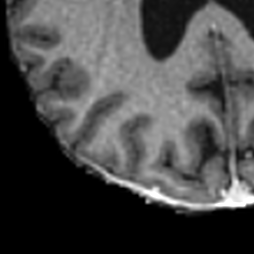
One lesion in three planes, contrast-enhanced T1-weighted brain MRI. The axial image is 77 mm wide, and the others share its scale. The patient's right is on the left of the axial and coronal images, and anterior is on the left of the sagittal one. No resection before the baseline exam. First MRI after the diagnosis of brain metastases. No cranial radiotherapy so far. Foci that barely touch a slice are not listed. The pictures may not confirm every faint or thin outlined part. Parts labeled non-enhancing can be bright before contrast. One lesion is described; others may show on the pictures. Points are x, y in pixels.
Axial: 38 mm long and up to 5 mm thick, (183, 205).
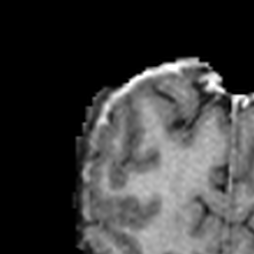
Coronal: 43 mm from end to end in two parts, parts at (98, 118) and (211, 79).
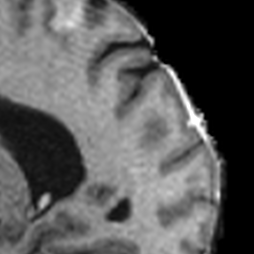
Sagittal: 33 mm long and up to 4 mm thick, (195, 120).
The images show a thin, surface-based enhancing metastasis over the right parieto-occipital region. It extends over 38 mm in the axial plane and 31 mm in height; volume 2.0 mL.